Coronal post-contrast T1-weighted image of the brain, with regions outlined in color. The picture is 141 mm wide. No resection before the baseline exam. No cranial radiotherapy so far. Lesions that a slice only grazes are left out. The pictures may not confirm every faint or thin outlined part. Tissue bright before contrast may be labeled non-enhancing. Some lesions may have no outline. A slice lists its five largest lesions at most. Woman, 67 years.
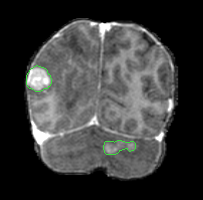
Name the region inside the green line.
A metastasis, 18 × 17 mm, lies in the right parieto-occipital region. An enhancing metastasis in the left cerebellar hemisphere measures 22 × 9 mm.